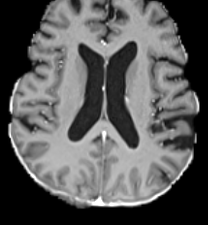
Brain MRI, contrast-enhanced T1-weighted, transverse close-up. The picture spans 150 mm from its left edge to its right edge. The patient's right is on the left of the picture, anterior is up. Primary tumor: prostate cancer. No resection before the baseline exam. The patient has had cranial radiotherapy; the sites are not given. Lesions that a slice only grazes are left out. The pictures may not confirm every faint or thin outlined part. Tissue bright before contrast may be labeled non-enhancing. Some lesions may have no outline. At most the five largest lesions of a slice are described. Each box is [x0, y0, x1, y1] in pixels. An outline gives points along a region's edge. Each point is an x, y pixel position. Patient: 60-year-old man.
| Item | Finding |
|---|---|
| Lesion 1 | plaque-like enhancing deposit over the right cerebral hemisphere, 83 mm long and up to 7 mm thick; outline 8,124 11,124 11,131 13,132 11,136 17,144 24,162 36,176 53,189 68,193 73,198 84,199 87,208 78,209 74,205 69,205 57,196 51,195 32,179 14,152 11,139 8,137 |
| Lesion 2 | sheet-like enhancing lesion over the right frontoparietal region, 24 mm long and up to 3 mm thick; outline 17,80 19,80 19,83 17,88 17,94 15,96 14,102 14,113 11,113 10,112 10,101 11,96 13,94 14,84 |
| Lesion 3 | thin, surface-based enhancing metastasis over the left cerebral hemisphere, 68 mm long and up to 3 mm thick; (167, 188) |
| Lesion 4 | thin, surface-based enhancing metastasis over the left frontoparietal region, 14 mm long and up to 3 mm thick; box [194, 92, 199, 111] |